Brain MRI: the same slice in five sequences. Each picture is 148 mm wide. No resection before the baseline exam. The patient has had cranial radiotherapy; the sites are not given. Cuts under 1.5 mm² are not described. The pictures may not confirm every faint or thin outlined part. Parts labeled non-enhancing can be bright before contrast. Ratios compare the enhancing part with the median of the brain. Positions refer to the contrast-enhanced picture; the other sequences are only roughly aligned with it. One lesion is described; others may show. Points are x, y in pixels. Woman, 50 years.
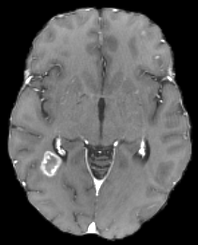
T1-weighted post-gadolinium image.
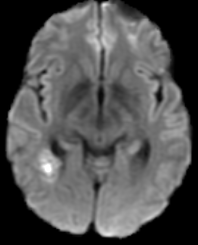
Diffusion-weighted image.
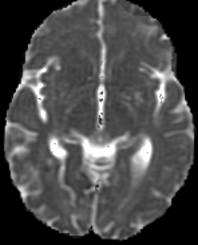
ADC map.
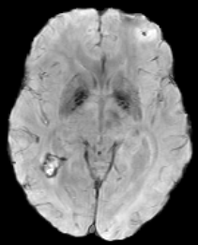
Susceptibility-weighted image.
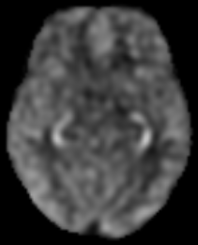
ASL perfusion image.
Findings: In the right temporo-occipital region there is an enhancing lesion, 20 × 17 mm. It is ring-enhancing. Position: (50, 162). The ADC of the enhancing part is about 1.1 times that of brain. The ASL signal of the enhancing part is about 0.9 times that of brain.